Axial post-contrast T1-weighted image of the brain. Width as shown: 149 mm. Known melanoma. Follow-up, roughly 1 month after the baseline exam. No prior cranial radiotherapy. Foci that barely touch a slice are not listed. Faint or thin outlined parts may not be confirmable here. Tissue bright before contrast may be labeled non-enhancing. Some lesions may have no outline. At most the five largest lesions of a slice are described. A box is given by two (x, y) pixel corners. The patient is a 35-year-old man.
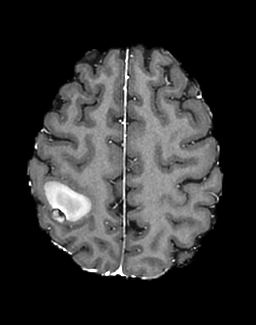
In the right frontoparietal region there is a metastasis, 32 × 21 mm. It has a part labeled non-enhancing. Location in the picture: box (44, 181)-(92, 223).